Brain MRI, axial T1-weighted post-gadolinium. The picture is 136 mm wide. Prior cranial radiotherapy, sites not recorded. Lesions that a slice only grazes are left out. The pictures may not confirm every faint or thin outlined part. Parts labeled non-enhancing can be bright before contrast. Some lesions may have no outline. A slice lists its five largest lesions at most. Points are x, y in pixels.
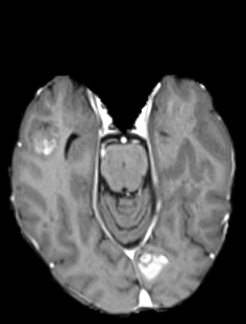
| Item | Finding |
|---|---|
| Lesions on this slice | 2 |
| Lesion 1 | metastasis in the right temporal lobe, 25 × 15 mm, with a part labeled non-enhancing; (48, 131) |
| Lesion 2 | metastasis near the tentorium on the left, 20 × 18 mm, with a part labeled non-enhancing; (150, 266) |